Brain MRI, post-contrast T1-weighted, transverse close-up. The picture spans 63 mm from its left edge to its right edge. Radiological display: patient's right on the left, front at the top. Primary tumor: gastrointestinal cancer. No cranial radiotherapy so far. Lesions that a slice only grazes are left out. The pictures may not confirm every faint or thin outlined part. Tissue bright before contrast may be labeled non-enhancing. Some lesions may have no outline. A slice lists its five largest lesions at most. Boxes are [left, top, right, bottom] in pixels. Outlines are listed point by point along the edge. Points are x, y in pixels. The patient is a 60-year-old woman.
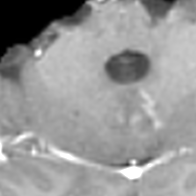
{"lesion 1": "poorly enhancing lesion in the cerebellum near the midline, 3 mm; box [116, 114, 122, 121]", "lesion 2": "lesion in the cerebellum near the midline, 6 × 4 mm, faint; box [129, 110, 142, 127]", "lesion 3": "metastasis in the left medial cerebellum, 15 × 5 mm; outline 139,87 149,92 155,101 155,111 158,119 164,123 163,129 156,129 155,122 142,109 144,100 137,91"}